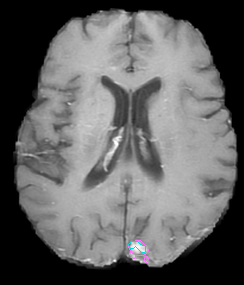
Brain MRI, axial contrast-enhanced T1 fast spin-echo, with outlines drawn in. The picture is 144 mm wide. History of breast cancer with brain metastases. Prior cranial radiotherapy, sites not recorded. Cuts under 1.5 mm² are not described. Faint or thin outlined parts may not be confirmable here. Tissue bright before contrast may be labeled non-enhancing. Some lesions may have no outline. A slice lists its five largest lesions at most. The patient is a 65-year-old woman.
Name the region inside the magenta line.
A lesion, 15 × 11 mm in two parts, lies in the left parieto-occipital region. It has a part labeled non-enhancing.
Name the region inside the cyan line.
The part labeled non-enhancing, 10 × 5 mm.